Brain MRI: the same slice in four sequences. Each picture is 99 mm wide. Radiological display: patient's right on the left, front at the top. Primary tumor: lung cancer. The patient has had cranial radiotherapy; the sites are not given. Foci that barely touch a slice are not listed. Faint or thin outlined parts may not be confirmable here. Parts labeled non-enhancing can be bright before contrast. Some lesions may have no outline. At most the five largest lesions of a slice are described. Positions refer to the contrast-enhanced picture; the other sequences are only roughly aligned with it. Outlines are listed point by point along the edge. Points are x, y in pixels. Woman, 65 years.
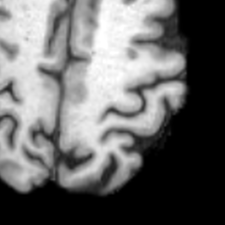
Pre-contrast T1-weighted image.
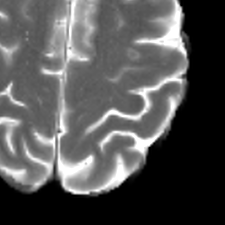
T2-weighted image.
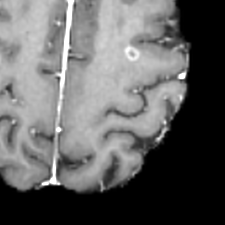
Post-contrast T1-weighted image.
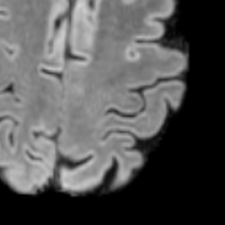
FLAIR image.
There is an enhancing lesion in the left frontal lobe, measuring 8 × 7 mm. Its center does not enhance. Position: outline (128, 45) (139, 49) (138, 60) (128, 60) (125, 58) (123, 49).